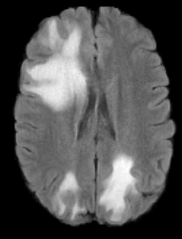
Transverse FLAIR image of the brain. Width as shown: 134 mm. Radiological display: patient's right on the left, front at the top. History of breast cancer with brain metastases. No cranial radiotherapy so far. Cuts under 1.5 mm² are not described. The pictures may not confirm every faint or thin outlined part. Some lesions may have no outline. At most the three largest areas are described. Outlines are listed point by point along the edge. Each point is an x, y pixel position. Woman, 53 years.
Findings: Edema of 66 × 47 mm surrounds a 16 × 13 mm lesion in the right frontal lobe. Extent of the bright signal: outline (66, 23) (76, 24) (82, 32) (79, 59) (87, 77) (87, 92) (86, 98) (76, 98) (66, 109) (56, 112) (40, 96) (24, 89) (31, 83) (26, 69) (43, 64) (51, 57) (51, 49) (42, 44) (42, 39) (48, 38) (56, 50) (62, 47). A lesion of 24 × 12 mm in the left parieto-occipital region has surrounding bright signal, in keeping with edema, over 51 × 27 mm. Extent of the bright signal: outline (119, 153) (133, 158) (131, 172) (137, 179) (137, 195) (127, 195) (127, 207) (119, 208) (114, 213) (121, 222) (112, 222) (111, 214) (99, 204) (99, 197) (105, 189) (103, 181) (112, 171) (112, 161). Edema of 35 × 23 mm surrounds a 16 × 14 mm lesion in the right parieto-occipital region. Extent of the bright signal: outline (69, 171) (74, 172) (76, 175) (77, 183) (80, 188) (79, 195) (72, 188) (65, 188) (61, 190) (60, 199) (63, 204) (68, 205) (69, 207) (72, 207) (77, 203) (77, 201) (80, 201) (84, 211) (79, 213) (74, 219) (70, 218) (69, 211) (64, 214) (58, 214) (52, 206) (52, 196) (64, 180) (65, 174).
Impression: Perilesional edema.